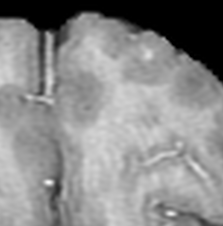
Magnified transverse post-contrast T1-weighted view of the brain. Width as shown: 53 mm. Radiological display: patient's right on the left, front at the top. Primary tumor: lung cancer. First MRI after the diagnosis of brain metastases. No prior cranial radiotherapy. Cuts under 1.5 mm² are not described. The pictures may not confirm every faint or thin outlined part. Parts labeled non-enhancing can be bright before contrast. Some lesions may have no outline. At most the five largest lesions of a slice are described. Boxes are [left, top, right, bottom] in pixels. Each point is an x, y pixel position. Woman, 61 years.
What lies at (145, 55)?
An enhancing nodule, 5 mm, lies in the left frontal lobe.
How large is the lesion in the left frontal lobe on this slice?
About 5 mm.
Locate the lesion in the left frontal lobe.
Box [139, 43, 153, 61].